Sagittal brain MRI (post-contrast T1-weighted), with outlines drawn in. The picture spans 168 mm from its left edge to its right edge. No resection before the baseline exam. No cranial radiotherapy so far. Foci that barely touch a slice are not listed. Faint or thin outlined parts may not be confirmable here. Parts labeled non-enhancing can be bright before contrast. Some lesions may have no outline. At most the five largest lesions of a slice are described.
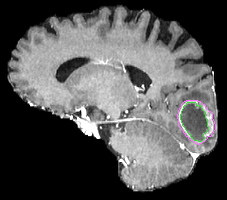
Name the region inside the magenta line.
A ring-enhancing metastasis, 33 × 26 mm, lies in the left parieto-occipital region. A rim of enhancement surrounds a non-enhancing core.
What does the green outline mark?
The non-enhancing core, 30 × 19 mm.